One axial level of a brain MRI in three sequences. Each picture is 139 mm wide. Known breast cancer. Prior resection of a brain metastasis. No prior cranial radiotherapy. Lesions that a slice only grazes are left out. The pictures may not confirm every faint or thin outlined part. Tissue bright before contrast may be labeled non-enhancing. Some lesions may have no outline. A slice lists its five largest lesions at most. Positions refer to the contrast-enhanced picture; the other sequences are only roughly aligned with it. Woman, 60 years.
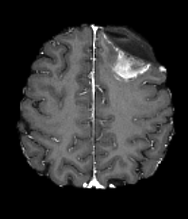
Contrast-enhanced T1-weighted image.
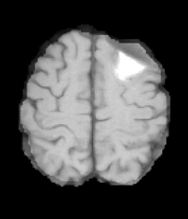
Pre-contrast T1-weighted image.
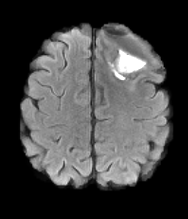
FLAIR image.
Findings: Postoperative cavity in the left frontal lobe, 24 × 20 mm. T2/FLAIR-bright signal of 13 × 6 mm, edema or treatment change, borders it. In the left frontal lobe there is enhancement along the surgical cavity, 28 × 23 mm in five parts. The same patch of bright signal touches it.
Impression: Enhancing tissue at the cavity margin in the left frontal lobe.